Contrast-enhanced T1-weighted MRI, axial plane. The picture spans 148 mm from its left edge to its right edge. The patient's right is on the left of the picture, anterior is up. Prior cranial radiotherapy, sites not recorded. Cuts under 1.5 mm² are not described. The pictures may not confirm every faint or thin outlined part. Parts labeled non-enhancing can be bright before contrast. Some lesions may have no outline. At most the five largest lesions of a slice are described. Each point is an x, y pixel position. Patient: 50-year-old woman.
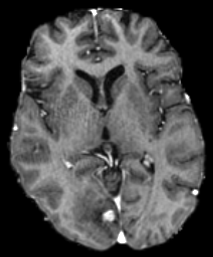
Near the tentorium on the right there is a metastatic lesion, 10 × 9 mm. In the picture: (109, 215).